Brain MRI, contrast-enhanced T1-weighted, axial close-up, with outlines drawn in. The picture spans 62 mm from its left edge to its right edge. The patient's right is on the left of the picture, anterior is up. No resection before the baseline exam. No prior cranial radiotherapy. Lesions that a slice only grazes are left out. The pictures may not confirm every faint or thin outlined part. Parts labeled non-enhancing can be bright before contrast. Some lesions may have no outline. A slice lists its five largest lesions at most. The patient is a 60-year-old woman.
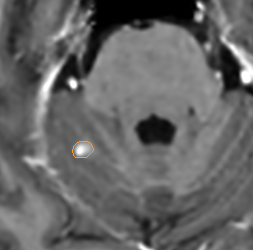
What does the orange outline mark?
An enhancing lesion in the right cerebellar hemisphere measures 5 × 4 mm.